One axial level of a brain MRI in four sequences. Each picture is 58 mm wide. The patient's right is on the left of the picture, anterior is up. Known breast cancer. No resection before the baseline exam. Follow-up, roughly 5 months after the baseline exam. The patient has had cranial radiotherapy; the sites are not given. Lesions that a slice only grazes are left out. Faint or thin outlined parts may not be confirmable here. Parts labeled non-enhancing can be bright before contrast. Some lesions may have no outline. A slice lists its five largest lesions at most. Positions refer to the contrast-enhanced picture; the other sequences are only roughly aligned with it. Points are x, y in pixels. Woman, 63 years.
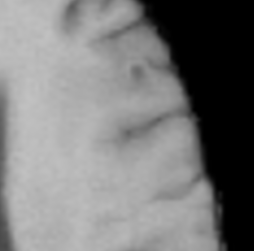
Unenhanced T1-weighted image.
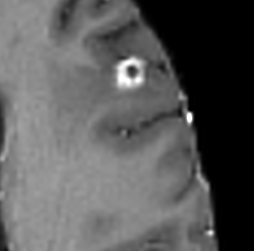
T1-weighted post-gadolinium image.
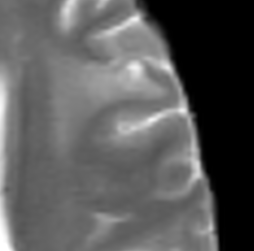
T2-weighted image.
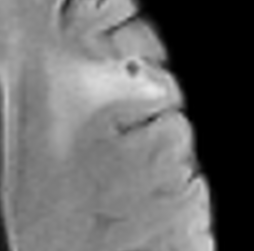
FLAIR image.
Findings: There is an enhancing nodule in the left frontal lobe, measuring 10 × 8 mm. It has a non-enhancing center. Bright T2/FLAIR signal (edema or treatment change) of 29 × 19 mm surrounds it. Position: (130, 74).
Impression: Enhancing lesion in the left frontal lobe.